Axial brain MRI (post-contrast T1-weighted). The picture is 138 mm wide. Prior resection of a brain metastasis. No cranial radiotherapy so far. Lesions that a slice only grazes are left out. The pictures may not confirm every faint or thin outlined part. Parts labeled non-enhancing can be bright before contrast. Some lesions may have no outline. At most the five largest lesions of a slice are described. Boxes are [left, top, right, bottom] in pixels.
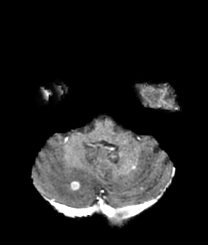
{"lesion 1": "enhancing nodule in the right cerebellar hemisphere, 8 × 7 mm; box [70, 181, 80, 191]"}